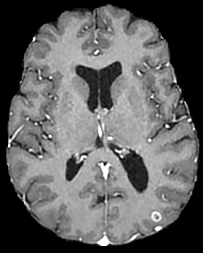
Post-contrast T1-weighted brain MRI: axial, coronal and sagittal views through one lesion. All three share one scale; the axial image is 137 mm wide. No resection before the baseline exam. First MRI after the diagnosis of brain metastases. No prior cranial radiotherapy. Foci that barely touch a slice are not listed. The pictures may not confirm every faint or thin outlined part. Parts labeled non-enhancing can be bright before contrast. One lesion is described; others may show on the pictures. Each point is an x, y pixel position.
Axial: 9 × 8 mm, (155, 216).
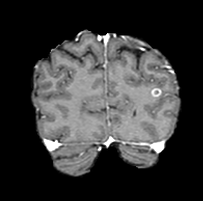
Coronal: 8 × 8 mm, (156, 92).
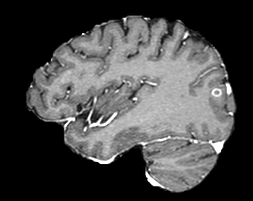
Sagittal: 8 × 8 mm, (216, 92).
There is an enhancing lesion in the left parieto-occipital region. It measures 9 × 8 mm in the axial plane and 7 mm in total height, with a volume of 0.20 mL. The non-enhancing core makes up 7% of its volume.